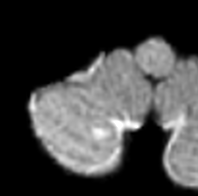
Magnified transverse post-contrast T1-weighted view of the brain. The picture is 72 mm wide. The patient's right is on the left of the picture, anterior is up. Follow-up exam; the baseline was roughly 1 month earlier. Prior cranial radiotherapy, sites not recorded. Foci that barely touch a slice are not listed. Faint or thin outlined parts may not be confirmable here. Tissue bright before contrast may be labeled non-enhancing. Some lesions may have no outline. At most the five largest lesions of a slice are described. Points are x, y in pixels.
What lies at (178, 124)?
A thin, surface-based enhancing metastasis, 24 mm from end to end in two parts, lies over the left cerebellar hemisphere.